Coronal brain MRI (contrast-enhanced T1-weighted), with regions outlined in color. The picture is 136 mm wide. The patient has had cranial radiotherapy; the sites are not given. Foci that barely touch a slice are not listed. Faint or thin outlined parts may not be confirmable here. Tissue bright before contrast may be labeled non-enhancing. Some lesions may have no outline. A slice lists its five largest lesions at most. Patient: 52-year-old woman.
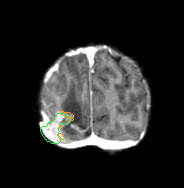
Orange: tumor; green: surgical cavity.
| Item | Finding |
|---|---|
| Cavity | near the tentorium on the right, 24 × 17 mm |
| Lesion 1 | enhancement along the surgical cavity over the right cerebral hemisphere, 20 mm from end to end in three parts |